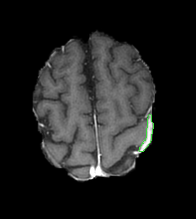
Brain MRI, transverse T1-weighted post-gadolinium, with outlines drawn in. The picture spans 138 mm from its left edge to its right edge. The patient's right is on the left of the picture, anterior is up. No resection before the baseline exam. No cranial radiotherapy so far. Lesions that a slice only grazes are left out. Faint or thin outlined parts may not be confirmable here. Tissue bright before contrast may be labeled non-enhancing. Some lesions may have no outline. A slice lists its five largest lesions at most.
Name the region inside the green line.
Over the left frontoparietal region there is a sheet-like enhancing lesion, 26 mm long and up to 4 mm thick.